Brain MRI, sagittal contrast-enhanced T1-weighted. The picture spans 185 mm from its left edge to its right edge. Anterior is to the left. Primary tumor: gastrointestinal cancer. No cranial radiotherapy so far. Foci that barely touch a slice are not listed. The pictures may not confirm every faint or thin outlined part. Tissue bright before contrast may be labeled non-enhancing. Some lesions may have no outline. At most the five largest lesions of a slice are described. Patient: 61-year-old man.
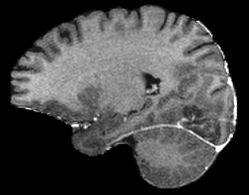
A resection cavity of 42 × 21 mm lies near the tentorium on the left.